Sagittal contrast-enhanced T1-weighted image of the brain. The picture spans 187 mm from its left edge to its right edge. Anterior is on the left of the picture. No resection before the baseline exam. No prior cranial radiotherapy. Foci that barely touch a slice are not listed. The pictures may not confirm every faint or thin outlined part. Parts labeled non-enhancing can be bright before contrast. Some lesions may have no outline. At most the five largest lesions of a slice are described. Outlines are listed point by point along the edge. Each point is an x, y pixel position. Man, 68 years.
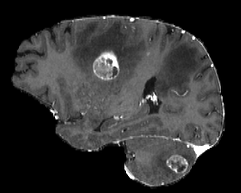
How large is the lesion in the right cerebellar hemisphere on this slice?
About 20 × 15 mm.
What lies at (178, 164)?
There is an enhancing lesion in the right cerebellar hemisphere, measuring 20 × 15 mm. It is ring-enhancing.